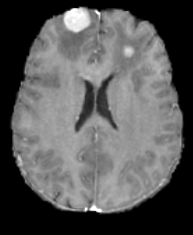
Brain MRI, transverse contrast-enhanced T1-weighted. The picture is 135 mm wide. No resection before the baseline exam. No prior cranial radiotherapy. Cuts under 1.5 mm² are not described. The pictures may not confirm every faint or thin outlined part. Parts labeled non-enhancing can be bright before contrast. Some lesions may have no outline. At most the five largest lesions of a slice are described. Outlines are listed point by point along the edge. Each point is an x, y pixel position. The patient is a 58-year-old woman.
Two lesions are outlined on this slice. An enhancing lesion, 20 × 19 mm, lies in the right frontal lobe. Position: outline (74, 8) (85, 8) (88, 10) (90, 17) (90, 25) (88, 28) (79, 33) (70, 32) (65, 28) (63, 21) (65, 12) (73, 10). An enhancing lesion, 8 × 8 mm, lies in the left frontal lobe. In the picture: outline (124, 47) (132, 47) (134, 49) (134, 53) (131, 57) (125, 56).